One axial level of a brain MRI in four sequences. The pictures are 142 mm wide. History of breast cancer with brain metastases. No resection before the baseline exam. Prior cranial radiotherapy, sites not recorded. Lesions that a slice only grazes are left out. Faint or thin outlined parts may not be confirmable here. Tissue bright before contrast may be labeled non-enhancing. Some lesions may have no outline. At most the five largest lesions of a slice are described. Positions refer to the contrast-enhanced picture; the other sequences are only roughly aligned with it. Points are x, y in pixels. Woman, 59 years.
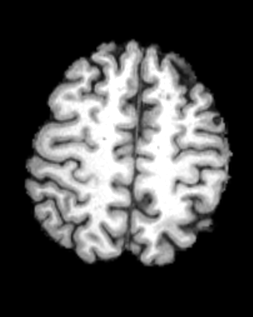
Pre-contrast T1-weighted image.
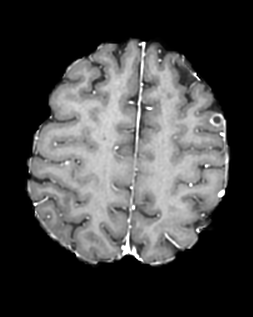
Contrast-enhanced T1-weighted image.
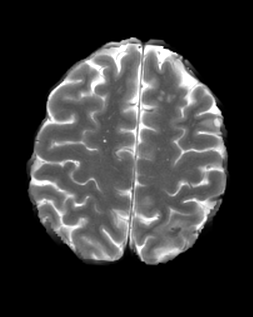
T2-weighted image.
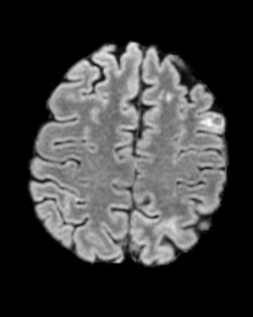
T2 FLAIR image.
- This slice shows two metastases.
- There is an enhancing nodule in the right frontoparietal region, measuring 3 mm. There is no edema around it at this level. Location in the picture: (67, 162).
- An enhancing metastasis, 9 × 8 mm, lies in the left frontal lobe. A non-enhancing core lies within it. T2/FLAIR-bright signal of 14 × 9 mm, in keeping with edema, is outlined beside it. Position: (217, 120).